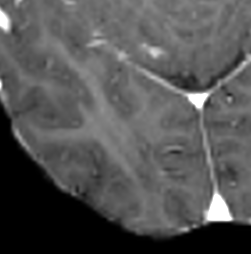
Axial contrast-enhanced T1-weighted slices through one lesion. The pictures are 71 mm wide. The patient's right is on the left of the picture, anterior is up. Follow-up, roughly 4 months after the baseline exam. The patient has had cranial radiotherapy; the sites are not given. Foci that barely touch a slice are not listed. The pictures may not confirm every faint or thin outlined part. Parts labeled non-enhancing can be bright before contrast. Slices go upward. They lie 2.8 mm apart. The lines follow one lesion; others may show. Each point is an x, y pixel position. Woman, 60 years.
Slice 1: the lesion has no outline here.
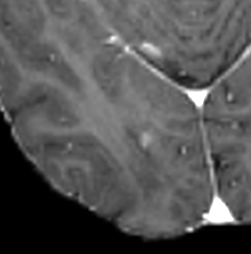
Slice 2: 5 × 5 mm, (147, 138).
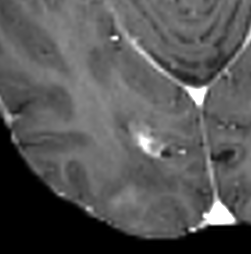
Slice 3: 16 × 9 mm, (148, 140).
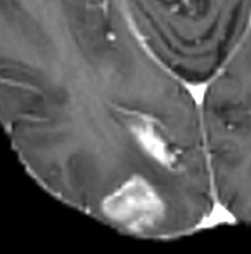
Slice 4: 19 × 11 mm, (141, 128).
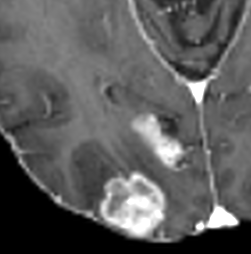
Slice 5: 21 × 11 mm, (168, 151).
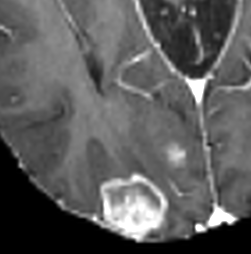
Slice 6: 9 × 7 mm, (172, 153).
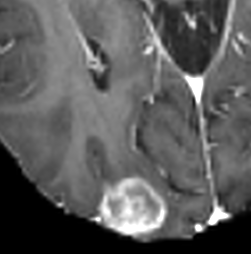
Slice 7: the lesion has no outline here.
- The images show a metastasis in the right parieto-occipital region.
- Overall size: 21 × 11 mm axially, 15 mm craniocaudally; volume 1.1 mL.